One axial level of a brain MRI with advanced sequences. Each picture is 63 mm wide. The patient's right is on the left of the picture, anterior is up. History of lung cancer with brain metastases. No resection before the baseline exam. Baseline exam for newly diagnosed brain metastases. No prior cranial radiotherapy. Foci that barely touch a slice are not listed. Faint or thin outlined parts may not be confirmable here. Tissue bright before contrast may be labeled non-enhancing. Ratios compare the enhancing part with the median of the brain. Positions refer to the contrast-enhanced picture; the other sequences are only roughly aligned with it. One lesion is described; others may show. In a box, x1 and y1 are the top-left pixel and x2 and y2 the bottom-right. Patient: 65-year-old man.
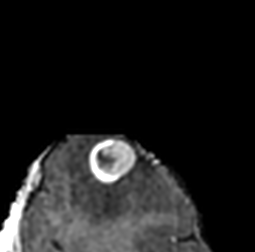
Contrast-enhanced T1-weighted image.
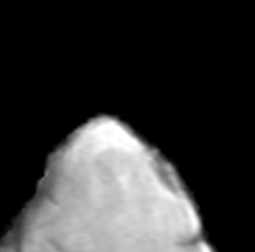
Susceptibility-weighted image.
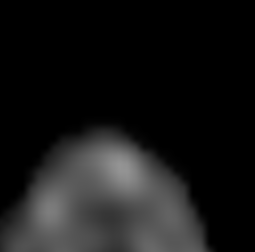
Arterial spin labeling perfusion image.
A metastatic lesion, 13 × 11 mm, lies in the left temporal lobe. Its center does not enhance. In the picture: box x1=89 y1=137 x2=138 y2=183. There is no marked susceptibility signal loss in it. The ASL signal of the enhancing part is about 1.2 times that of brain.